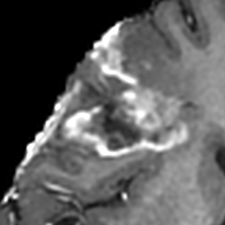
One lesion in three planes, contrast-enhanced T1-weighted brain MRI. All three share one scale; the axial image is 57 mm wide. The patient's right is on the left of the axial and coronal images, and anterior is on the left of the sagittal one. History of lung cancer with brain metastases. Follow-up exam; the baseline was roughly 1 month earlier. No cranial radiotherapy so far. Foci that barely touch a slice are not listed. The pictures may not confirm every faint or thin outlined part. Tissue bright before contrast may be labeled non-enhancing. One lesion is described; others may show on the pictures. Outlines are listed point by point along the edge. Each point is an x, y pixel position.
Axial: 32 × 28 mm, outline 110,47 120,51 124,68 143,85 179,100 180,119 188,128 185,143 163,155 102,157 90,146 66,140 66,119 97,105 102,110 94,128 112,148 118,149 138,137 138,130 119,113 115,101 123,84 103,77 93,60.
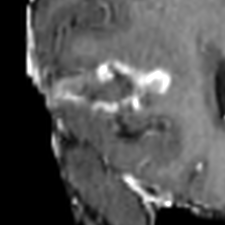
Coronal: 30 mm long and up to 7 mm thick, outline 106,56 145,67 165,65 172,70 172,90 145,97 139,110 116,114 54,98 53,79 90,73, with a gap at outline 117,75 121,75 129,83 128,93 119,96 98,96 91,98 85,93 69,92 71,88 78,91 86,88 90,91 99,91 108,88.
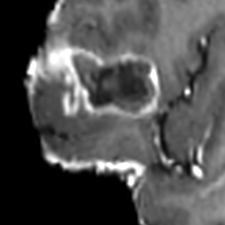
Sagittal: 31 mm long and up to 7 mm thick, outline 64,49 100,54 131,49 153,57 160,75 156,111 143,119 94,119 84,111 63,115 66,86 46,68 47,56, with a gap at outline 78,58 101,68 119,60 140,60 149,71 154,95 135,113 115,104 94,104 77,75.
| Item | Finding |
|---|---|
| Lesion | enhancement along the surgical cavity in the right fronto-insular region |
| Size | 32 mm in the axial plane and 20 mm in height, 4.1 mL |